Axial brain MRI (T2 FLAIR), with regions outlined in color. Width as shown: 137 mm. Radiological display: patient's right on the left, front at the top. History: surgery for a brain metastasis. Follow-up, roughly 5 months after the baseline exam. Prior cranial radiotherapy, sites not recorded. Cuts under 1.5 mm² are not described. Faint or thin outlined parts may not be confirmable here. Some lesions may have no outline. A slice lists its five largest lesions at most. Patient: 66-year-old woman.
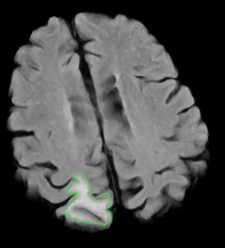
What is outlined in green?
FLAIR-bright signal (edema or treatment change), covering 4.7 cm² of this slice.